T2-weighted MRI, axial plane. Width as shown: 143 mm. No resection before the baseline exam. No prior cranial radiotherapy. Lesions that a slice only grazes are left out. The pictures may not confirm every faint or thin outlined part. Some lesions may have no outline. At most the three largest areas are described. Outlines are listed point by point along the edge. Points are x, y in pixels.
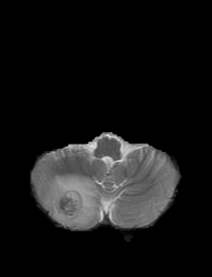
- Bright signal of 32 × 25 mm, in keeping with edema, lies around a 21 × 17 mm lesion in the right cerebellar hemisphere. Extent of the bright signal: outline 60,174 77,175 84,183 93,190 94,199 92,204 87,205 87,206 90,210 85,215 78,214 79,209 81,207 81,194 77,189 74,188 67,189 61,193 58,190 57,190 56,191 59,195 58,200 55,201 55,199 53,197 53,186 57,184 55,179.
- A further patch of bright signal, 18 × 9 mm, borders the same lesion. Extent of the bright signal: outline 55,203 57,203 59,210 64,215 66,216 77,216 76,220 73,220 70,222 66,222 63,220 61,220 55,212.